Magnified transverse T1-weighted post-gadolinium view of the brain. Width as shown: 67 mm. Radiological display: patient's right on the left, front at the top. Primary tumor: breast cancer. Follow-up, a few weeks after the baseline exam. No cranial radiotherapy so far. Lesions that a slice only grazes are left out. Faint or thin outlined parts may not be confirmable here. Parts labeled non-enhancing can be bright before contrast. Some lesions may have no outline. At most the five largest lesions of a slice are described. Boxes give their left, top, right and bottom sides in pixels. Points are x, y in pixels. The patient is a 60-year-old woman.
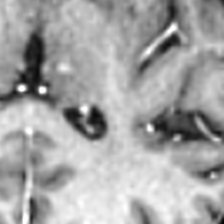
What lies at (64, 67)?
There is an enhancing lesion in the left deep gray matter, measuring 6 × 5 mm.
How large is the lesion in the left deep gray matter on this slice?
About 6 × 5 mm.
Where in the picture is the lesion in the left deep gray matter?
Box left=56, top=60, right=72, bottom=75.